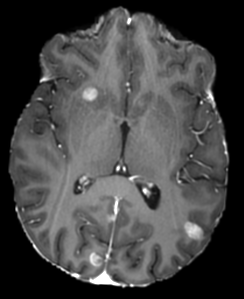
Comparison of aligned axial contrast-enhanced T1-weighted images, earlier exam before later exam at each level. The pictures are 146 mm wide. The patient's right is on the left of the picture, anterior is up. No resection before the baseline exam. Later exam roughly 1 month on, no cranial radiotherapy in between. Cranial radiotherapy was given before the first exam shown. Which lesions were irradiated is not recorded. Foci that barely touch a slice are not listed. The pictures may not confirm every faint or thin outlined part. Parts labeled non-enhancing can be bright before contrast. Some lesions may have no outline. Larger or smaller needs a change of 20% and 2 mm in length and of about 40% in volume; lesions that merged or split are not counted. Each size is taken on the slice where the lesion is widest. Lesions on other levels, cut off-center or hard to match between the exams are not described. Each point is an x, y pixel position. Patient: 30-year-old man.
Level 1, earlier: lesion in the left parietal lobe, 15 mm, (193, 230); lesion in the right deep gray matter, 12 mm, (89, 93); lesion in the right parieto-occipital region, 10 mm, (96, 260).
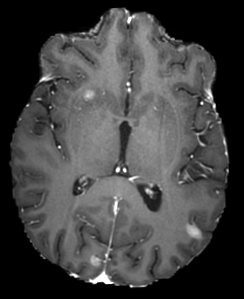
Level 1, later: the lesion in the left parietal lobe measures 13 mm, previously 15 mm (volume 0.81 to 0.46 mL), (193, 231); the lesion in the right deep gray matter measures 10 mm, previously 12 mm (volume 0.56 to 0.31 mL), (89, 94); the lesion in the right parieto-occipital region is smaller: 8 mm, previously 10 mm (volume 0.36 to 0.21 mL), (95, 261).
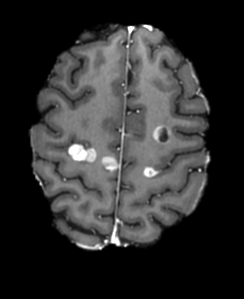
Level 2, earlier: lesion in the left frontal lobe, 15 mm, (161, 134); lesion in the right frontal lobe, 18 mm, (78, 153); lesion in the right frontal lobe, 13 mm, (109, 163).
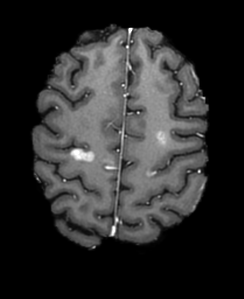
Level 2, later: the lesion in the left frontal lobe measures 12 mm against 15 mm before (volume 1.8 to 1.1 mL), (161, 135); the lesion in the right frontal lobe measures 16 mm against 18 mm before (volume 1.2 to 0.69 mL), (79, 154); the lesion in the right frontal lobe is smaller: 10 mm, previously 13 mm (volume 0.85 to 0.46 mL), (111, 163).
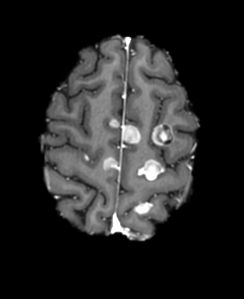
Level 3, earlier: lesion in the left frontal lobe, 15 mm, (162, 135); lesion in the left frontal lobe, 17 mm, (151, 169); lesion in the right frontal lobe, 13 mm, (109, 163); lesion in the left frontal lobe, 13 mm, (131, 135); lesion in the left frontoparietal region, 13 mm, (141, 209).
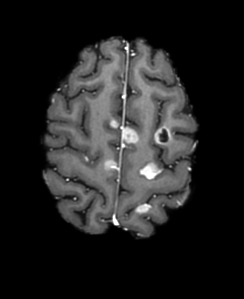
Level 3, later: the lesion in the left frontal lobe measures 12 mm, previously 15 mm (volume 1.8 to 1.1 mL), (163, 136); the lesion in the left frontal lobe measures 15 mm, previously 17 mm (volume 1.7 to 1.1 mL), (150, 170); the lesion in the right frontal lobe has shrunk from 13 to 10 mm (volume 0.85 to 0.46 mL), (110, 164); the lesion in the left frontal lobe measures 12 mm against 13 mm before (volume 0.81 to 0.49 mL), (130, 135); the lesion in the left frontoparietal region measures 12 mm, previously 13 mm (volume 0.51 to 0.38 mL), (142, 208).
Among the lesions described: two smaller.